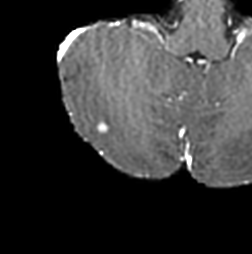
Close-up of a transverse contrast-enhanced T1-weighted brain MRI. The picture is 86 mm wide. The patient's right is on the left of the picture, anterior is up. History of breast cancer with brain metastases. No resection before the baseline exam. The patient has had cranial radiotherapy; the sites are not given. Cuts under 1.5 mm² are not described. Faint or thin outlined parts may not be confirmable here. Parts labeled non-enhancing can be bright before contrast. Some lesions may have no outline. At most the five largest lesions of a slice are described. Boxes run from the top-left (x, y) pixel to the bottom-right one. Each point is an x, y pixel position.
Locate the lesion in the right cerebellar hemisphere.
Box (96, 121) to (109, 134).
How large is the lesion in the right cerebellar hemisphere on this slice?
About 5 mm.
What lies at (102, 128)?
There is an enhancing nodule in the right cerebellar hemisphere, measuring 5 mm.